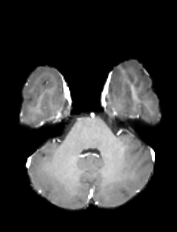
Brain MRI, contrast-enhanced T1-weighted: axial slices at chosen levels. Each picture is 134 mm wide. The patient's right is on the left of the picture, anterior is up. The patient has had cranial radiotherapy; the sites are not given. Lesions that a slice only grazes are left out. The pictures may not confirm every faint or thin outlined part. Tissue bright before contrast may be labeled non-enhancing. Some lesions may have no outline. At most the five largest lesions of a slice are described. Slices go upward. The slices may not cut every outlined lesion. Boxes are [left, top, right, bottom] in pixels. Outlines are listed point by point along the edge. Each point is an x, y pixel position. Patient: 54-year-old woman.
Slice 1: No metastasis is outlined at this level.
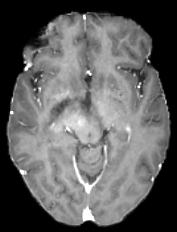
Slice 2: No lesion marked on this slice.
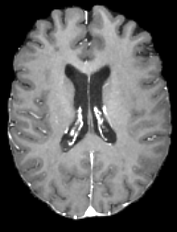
Slice 3: No metastasis recorded here.
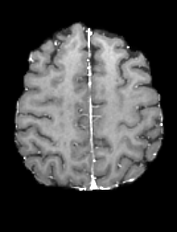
Slice 4: No lesion marked on this slice.
Findings: No metastasis is outlined on this exam.